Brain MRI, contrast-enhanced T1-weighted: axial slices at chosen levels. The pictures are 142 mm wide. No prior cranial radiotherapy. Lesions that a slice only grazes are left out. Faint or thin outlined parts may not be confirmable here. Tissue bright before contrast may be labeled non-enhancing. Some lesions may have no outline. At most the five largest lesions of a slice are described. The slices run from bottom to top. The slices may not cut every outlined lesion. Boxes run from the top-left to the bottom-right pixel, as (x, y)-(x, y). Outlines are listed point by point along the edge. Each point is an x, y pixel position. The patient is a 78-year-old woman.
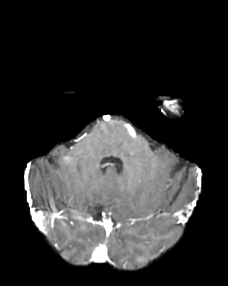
Slice 1: No metastasis recorded here.
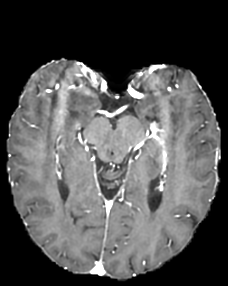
Slice 2: No metastasis is outlined at this level.
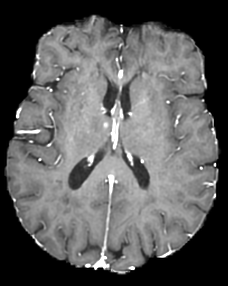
Slice 3: Enhancing nodule near the midline, 6 × 5 mm, outline (104, 121) (109, 121) (109, 127) (106, 130) (103, 130).
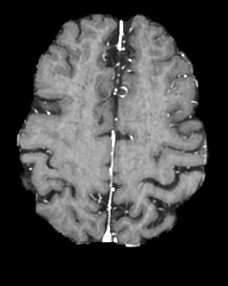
Slice 4: No lesion marked on this slice.
One metastasis of 6 × 5 mm (0.07 mL) lies near the midline.